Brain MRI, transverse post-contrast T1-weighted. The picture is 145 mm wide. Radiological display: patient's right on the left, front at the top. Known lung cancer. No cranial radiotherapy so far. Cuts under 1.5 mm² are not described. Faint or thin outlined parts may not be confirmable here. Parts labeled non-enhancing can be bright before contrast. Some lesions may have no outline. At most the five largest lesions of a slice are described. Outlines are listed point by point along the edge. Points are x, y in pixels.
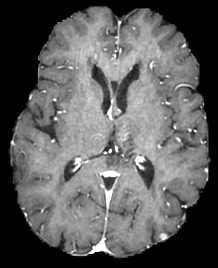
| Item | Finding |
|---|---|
| Lesion 1 | enhancing metastasis in the left parieto-occipital region, 6 × 5 mm; outline (162, 233) (167, 234) (167, 239) (162, 241) (162, 240) (160, 239) (160, 234) |